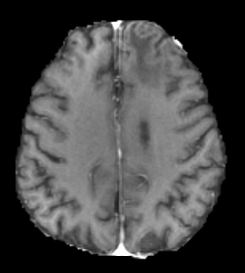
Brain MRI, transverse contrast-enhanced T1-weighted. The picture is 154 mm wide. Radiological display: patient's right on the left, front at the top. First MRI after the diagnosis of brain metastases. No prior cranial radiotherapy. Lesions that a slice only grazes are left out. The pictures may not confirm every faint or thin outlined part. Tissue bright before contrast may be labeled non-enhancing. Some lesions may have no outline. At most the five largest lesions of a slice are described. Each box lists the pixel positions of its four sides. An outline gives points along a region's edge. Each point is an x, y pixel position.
A poorly enhancing lesion, 3 mm, lies in the right frontal lobe. Position: box left=93, top=137, right=97, bottom=139. There is a sheet-like enhancing lesion over the left frontal region, measuring 9 × 4 mm. In the picture: outline (172, 37) (175, 37) (175, 38) (176, 39) (178, 39) (178, 40) (180, 42) (181, 42) (181, 43) (183, 47) (182, 48) (179, 48) (179, 47) (178, 46) (176, 46) (175, 45) (175, 44) (173, 42) (172, 42).